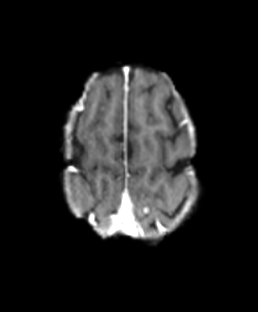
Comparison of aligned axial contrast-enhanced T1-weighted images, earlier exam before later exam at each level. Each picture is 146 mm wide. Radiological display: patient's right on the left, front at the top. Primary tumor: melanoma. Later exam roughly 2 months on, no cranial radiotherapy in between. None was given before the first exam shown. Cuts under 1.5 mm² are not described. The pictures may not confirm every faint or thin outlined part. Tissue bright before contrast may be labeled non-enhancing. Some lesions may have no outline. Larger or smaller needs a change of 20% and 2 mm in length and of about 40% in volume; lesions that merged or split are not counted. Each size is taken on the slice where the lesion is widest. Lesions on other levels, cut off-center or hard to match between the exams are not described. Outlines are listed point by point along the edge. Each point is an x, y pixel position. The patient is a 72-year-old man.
Level 1, earlier: lesion in the left frontoparietal region, 5 mm, outline (142, 207) (148, 207) (149, 213) (142, 214).
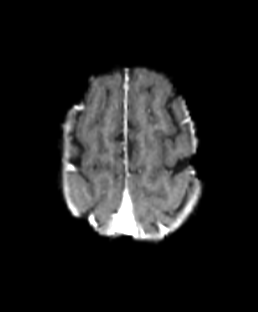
Level 1, later: the lesion in the left frontoparietal region is not outlined any more (5 mm before).
{"outlined metastases": "1 earlier, 0 later", "their volume": "0.04 to 0 mL", "changes": "one no longer outlined"}